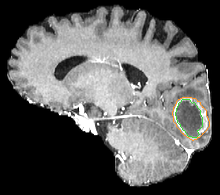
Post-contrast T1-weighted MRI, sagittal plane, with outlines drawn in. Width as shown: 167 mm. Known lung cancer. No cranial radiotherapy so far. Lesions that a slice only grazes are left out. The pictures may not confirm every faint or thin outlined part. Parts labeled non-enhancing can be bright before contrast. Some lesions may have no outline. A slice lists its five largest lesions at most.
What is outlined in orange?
A ring-enhancing metastasis, 33 × 26 mm, lies in the left parieto-occipital region. It enhances as a rim around a non-enhancing center.
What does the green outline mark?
The non-enhancing core, 30 × 19 mm.